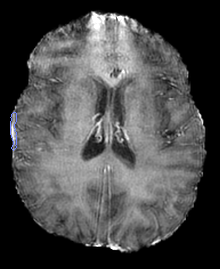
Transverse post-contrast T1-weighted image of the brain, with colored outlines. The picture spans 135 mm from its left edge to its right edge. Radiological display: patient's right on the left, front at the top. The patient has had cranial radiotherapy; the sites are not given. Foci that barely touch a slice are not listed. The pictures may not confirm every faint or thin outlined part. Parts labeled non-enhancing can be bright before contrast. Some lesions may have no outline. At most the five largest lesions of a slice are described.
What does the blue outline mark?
A sheet-like enhancing lesion over the right temporoparietal region measures 23 mm long and up to 3 mm thick.